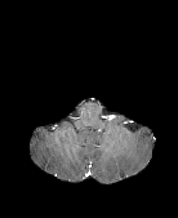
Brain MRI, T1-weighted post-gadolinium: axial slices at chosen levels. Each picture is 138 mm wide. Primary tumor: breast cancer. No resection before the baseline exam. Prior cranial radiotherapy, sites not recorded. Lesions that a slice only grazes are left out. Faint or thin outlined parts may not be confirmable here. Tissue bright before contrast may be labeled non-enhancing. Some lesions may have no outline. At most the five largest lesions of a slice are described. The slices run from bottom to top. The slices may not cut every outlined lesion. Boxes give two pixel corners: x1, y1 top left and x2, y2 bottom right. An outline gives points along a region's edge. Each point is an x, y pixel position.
Slice 1: No metastasis is outlined at this level.
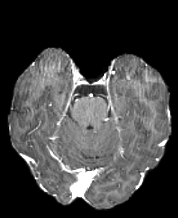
Slice 2: No metastasis recorded here.
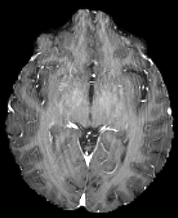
Slice 3: No metastasis is outlined at this level.
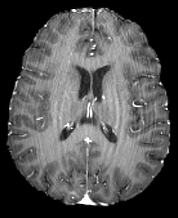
Slice 4: No metastasis recorded here.
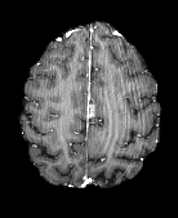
Slice 5: Enhancing lesion near the midline, 13 × 7 mm.
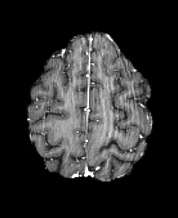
Slice 6: No lesion marked on this slice.
{"metastasis": "single, 13 × 7 mm near the midline, 0.22 mL"}